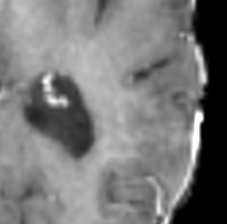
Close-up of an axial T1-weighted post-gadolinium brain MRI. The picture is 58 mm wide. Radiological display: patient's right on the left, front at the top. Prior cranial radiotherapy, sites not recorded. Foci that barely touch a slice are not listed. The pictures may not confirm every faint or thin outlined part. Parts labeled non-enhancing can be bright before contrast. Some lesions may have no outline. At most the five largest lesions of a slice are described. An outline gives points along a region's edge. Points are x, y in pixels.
Findings: There is a surgical cavity in the left temporal lobe, 7 × 3 mm on this slice. Position: outline 181,94 185,94 190,100 192,100 202,113 195,114 188,111 187,108 179,102 179,96. In the left temporal lobe there is enhancing tissue at the cavity margin, 20 × 16 mm. It is faint on this slice. Position: outline 168,94 191,111 187,117 187,126 195,129 195,137 164,155 146,141 140,146 131,146 122,138 122,116 125,121 128,121 142,103 162,100.
Impression: Enhancing tissue at the cavity margin in the left temporal lobe.